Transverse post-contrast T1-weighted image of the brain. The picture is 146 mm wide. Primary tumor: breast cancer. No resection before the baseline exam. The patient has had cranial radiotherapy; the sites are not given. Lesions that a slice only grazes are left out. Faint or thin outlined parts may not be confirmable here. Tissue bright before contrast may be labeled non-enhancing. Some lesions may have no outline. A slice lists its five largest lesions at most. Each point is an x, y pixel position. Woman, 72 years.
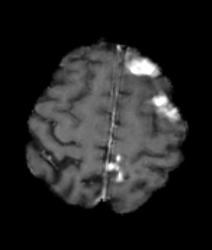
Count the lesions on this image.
Three: 19 × 12 mm in the left frontoparietal region, 29 × 16 mm in the left frontal lobe and 25 × 14 mm in the left frontal lobe.
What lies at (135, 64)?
An enhancing lesion, 29 × 16 mm, lies in the left frontal lobe.